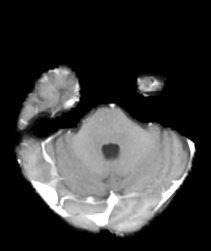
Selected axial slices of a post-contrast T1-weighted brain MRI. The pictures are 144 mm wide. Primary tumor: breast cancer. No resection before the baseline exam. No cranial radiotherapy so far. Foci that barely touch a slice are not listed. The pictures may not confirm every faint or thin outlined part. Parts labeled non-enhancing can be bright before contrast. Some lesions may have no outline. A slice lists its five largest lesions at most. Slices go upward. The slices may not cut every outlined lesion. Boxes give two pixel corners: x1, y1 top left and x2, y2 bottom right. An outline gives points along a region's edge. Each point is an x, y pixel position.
Slice 1: No lesion marked on this slice.
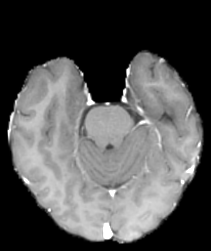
Slice 2: No metastasis recorded here.
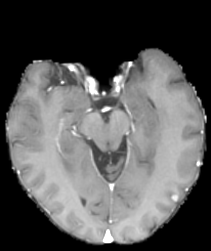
Slice 3: Enhancing lesion in the left occipital lobe, 6 × 6 mm, (174, 198).
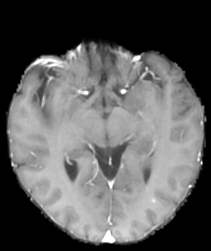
Slice 4: Poorly enhancing lesion in the left parieto-occipital region, 4 mm, (153, 200).
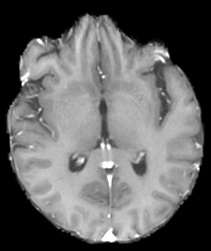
Slice 5: Poorly enhancing lesion in the right parieto-occipital region, 2 mm, (84, 210).
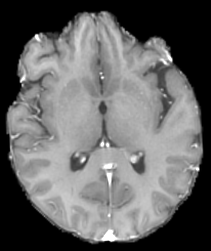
Slice 6: Poorly enhancing lesion in the right parieto-occipital region, 3 mm, (73, 211).
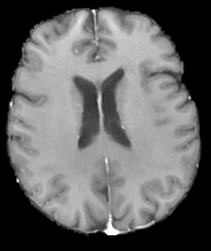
Slice 7: Faint lesion in the left deep gray matter, 4 mm, (119, 90).
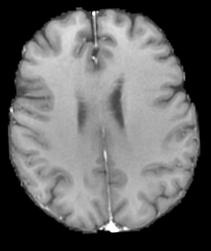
Slice 8: No metastasis is outlined at this level.
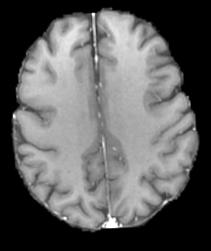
Slice 9: Faint lesion in the right parieto-occipital region, 4 mm, (89, 224).
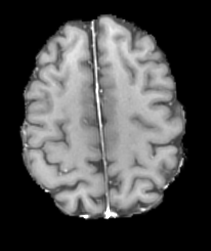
Slice 10: Lesion in the right frontoparietal region, 3 mm, (65, 169); lesion in the left parietal lobe, 2 mm, (146, 195).
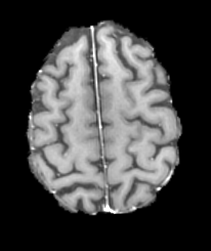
Slice 11: Faint lesion in the right frontoparietal region, 3 mm, (66, 154).
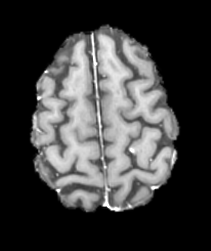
Slice 12: Enhancing metastasis in the left frontoparietal region, 6 × 4 mm, (131, 149).
Outlined metastases on these slices: ten. The largest by volume, 6 × 6 mm, is in the left occipital lobe.